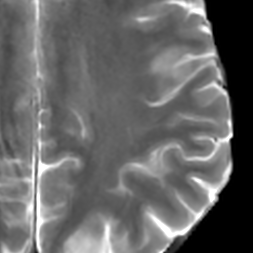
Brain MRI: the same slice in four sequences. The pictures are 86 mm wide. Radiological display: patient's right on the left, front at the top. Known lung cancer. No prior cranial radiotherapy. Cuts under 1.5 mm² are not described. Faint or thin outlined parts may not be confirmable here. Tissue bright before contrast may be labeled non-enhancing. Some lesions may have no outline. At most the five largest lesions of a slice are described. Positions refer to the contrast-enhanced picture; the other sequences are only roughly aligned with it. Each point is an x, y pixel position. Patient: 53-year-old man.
T2-weighted image.
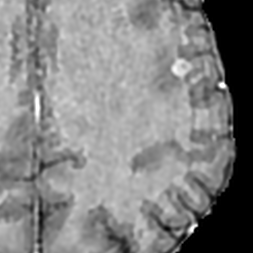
Post-contrast T1-weighted image.
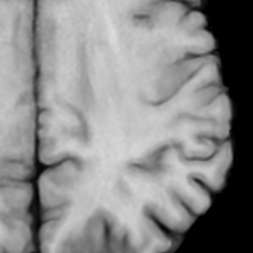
Pre-contrast T1-weighted image.
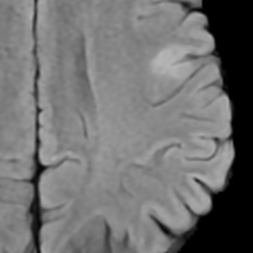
FLAIR image.
An enhancing nodule, 9 × 8 mm, lies in the left frontoparietal region. Bright T2/FLAIR signal (edema) of 14 × 12 mm surrounds it. Location in the picture: (180, 68).